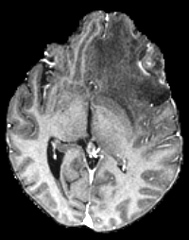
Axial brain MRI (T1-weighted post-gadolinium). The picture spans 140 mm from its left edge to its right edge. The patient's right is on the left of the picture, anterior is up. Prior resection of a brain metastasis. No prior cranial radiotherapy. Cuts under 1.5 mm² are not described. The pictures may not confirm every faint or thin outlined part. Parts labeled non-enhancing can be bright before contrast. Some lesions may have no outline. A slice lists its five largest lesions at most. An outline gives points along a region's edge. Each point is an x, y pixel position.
- There is a surgical cavity in the left frontal lobe, 26 × 19 mm on this slice. Position: outline 150,45 164,53 162,78 154,78 147,73 139,61 143,51.
- There is enhancement along the surgical cavity in the left fronto-insular region, measuring 16 mm long and up to 4 mm thick. Location in the picture: outline 136,61 141,61 142,62 143,68 145,69 148,73 150,73 151,77 146,78 145,76 143,76 143,72 141,70 137,69.